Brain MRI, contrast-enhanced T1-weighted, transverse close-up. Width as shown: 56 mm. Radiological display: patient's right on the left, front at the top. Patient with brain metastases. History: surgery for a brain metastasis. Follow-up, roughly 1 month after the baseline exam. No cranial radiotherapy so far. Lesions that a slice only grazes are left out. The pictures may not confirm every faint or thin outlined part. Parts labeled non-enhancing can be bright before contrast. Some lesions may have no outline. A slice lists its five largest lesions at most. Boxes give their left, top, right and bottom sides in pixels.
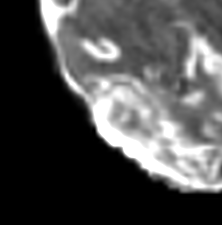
There is a surgical cavity near the tentorium on the right, 34 × 17 mm on this slice. Position: box left=93, top=74, right=199, bottom=180. In the right temporo-occipital region there is enhancing tissue at the cavity margin, 3 mm. Location in the picture: box left=96, top=84, right=105, bottom=96.